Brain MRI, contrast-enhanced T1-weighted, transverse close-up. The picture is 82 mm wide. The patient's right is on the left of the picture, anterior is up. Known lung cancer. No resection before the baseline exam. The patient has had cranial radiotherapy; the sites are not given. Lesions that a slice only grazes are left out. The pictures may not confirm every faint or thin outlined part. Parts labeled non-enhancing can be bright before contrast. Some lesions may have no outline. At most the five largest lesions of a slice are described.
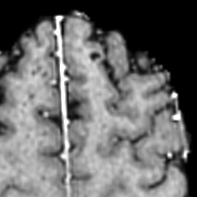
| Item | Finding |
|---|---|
| Lesion 1 | enhancing metastasis in the left frontal lobe, 7 × 7 mm, rim-enhancing |